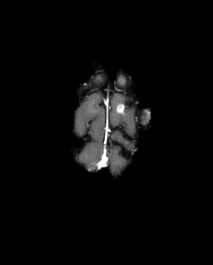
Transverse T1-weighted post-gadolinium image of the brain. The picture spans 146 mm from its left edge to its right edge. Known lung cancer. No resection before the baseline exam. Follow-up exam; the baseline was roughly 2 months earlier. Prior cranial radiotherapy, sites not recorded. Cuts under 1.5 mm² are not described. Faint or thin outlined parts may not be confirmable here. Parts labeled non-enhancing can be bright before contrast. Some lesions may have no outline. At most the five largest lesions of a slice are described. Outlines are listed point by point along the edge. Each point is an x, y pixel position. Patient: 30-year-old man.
- A metastasis in the left frontal lobe measures 8 × 7 mm. Position: outline 120,102 126,105 124,115 115,111.